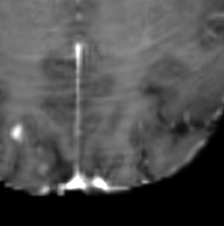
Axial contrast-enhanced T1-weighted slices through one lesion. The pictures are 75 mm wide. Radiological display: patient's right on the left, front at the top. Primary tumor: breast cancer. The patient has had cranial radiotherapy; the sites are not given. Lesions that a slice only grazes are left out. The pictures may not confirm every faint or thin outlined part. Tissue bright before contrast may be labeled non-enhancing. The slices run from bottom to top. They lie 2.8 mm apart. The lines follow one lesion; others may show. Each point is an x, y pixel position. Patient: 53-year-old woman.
Slice 1: the lesion has no outline here.
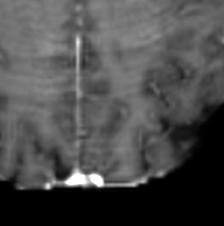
Slice 2: 12 mm from end to end in two parts, parts at (134, 184) and (158, 173).
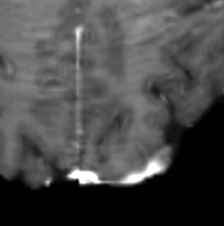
Slice 3: 16 mm long and up to 5 mm thick, (153, 167).
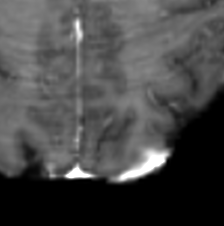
Slice 4: 21 mm long and up to 7 mm thick, (149, 158).
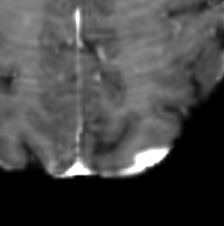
Slice 5: 18 mm long and up to 7 mm thick, (142, 159).
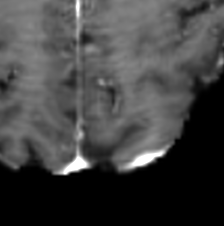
Slice 6: 18 mm long and up to 5 mm thick, (146, 156).
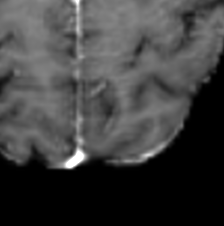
Slice 7: 10 mm long and up to 2 mm thick, (163, 144).
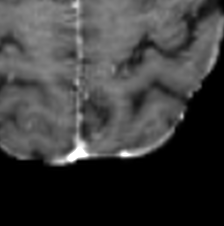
Slice 8: the lesion has no outline here.
There is a thin, surface-based enhancing metastasis over the left parieto-occipital region. It extends over 21 mm in the axial plane and 15 mm in height; volume 0.91 mL.